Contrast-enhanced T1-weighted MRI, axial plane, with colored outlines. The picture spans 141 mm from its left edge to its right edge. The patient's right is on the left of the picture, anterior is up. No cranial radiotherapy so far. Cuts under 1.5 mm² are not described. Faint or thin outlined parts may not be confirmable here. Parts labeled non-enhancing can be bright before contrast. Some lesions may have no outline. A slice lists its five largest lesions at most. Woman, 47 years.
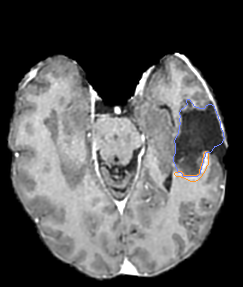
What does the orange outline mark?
Enhancement along the surgical cavity in the left temporal lobe measures 23 × 11 mm in two parts.
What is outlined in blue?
Postoperative cavity in the left temporal lobe, 44 × 31 mm.